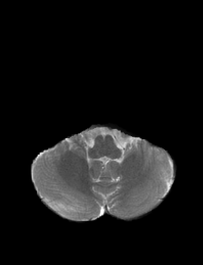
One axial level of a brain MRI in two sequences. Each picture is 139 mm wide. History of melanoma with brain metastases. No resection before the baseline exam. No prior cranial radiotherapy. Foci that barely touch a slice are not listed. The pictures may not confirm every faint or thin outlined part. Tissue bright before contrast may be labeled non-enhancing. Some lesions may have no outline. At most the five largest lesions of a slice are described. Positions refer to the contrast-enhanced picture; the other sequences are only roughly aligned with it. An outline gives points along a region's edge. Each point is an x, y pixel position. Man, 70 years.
T2-weighted image.
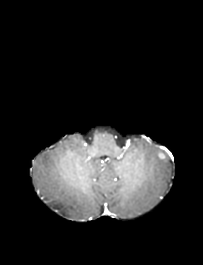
T1-weighted post-gadolinium image.
- In the left cerebellar hemisphere there is an enhancing metastasis, 6 × 6 mm. In the picture: outline 159,151 167,155 163,162 158,158.